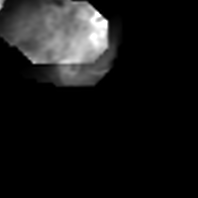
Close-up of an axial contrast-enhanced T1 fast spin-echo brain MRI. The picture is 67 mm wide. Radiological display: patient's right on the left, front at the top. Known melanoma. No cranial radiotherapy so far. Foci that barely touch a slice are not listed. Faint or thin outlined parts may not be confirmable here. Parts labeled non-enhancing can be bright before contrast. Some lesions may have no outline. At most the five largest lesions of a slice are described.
- There is a metastatic lesion in the left cerebellar hemisphere, measuring 10 × 8 mm. It has a part labeled non-enhancing.